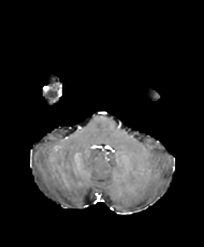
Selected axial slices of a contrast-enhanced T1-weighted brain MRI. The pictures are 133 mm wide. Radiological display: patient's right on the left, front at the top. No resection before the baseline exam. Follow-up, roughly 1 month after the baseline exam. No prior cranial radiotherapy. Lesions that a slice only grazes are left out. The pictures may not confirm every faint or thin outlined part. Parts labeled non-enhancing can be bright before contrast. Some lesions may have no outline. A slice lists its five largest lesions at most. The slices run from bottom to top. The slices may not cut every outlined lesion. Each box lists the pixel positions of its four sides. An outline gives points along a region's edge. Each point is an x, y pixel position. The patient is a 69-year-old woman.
Slice 1: No metastasis recorded here.
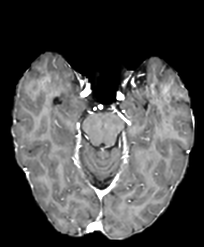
Slice 2: Metastasis near the tentorium on the right, 2 mm, box left=71, top=220, right=74, bottom=222.
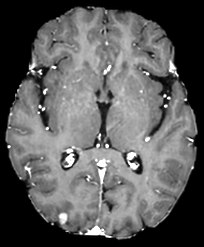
Slice 3: Enhancing metastasis in the right parieto-occipital region, 10 × 7 mm, box left=58, top=212, right=68, bottom=226.
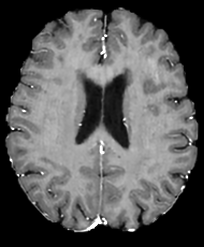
Slice 4: No lesion marked on this slice.
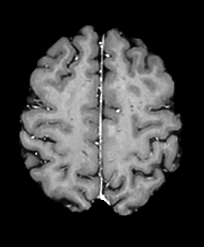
Slice 5: No lesion marked on this slice.
- Two metastases are outlined on this exam, with a total volume of 0.27 mL.
- The largest by volume lies in the right parieto-occipital region and measures 10 × 7 mm.